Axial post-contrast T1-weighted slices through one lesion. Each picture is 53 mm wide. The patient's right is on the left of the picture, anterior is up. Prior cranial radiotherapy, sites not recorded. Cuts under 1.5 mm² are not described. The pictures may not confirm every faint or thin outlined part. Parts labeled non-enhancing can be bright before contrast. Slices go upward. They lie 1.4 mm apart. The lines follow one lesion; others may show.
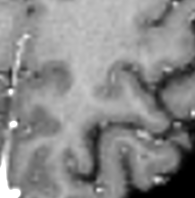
Slice 1: the lesion has no outline here.
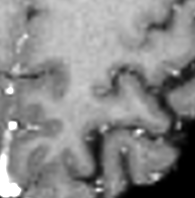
Slice 2: 4 mm.
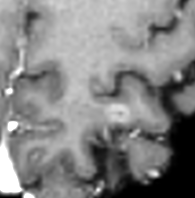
Slice 3: 8 × 6 mm.
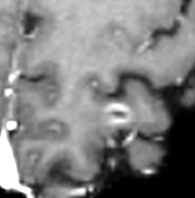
Slice 4: 8 × 8 mm, with a non-enhancing core.
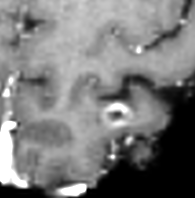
Slice 5: 9 × 9 mm, with a non-enhancing core.
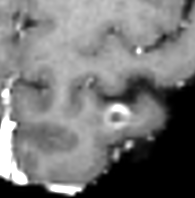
Slice 6: 8 × 8 mm, with a non-enhancing core.
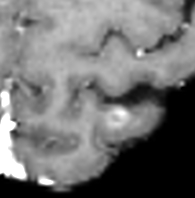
Slice 7: 8 × 7 mm.
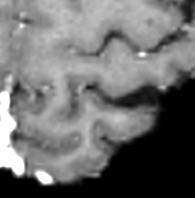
Slice 8: 3 mm.
Findings: The images show an enhancing metastasis in the left parietal lobe. Overall size: 9 × 9 mm axially, 9 mm craniocaudally; volume 0.30 mL. About 13% of the lesion does not enhance.